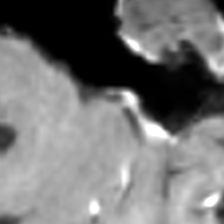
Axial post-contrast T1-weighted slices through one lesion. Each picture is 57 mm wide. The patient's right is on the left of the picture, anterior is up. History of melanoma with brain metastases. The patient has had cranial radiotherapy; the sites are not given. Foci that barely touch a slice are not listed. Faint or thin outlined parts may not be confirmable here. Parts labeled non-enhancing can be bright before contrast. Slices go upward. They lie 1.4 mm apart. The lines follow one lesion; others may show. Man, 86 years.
Slice 1: the lesion has no outline here.
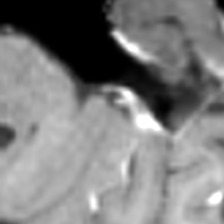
Slice 2: 7 × 6 mm.
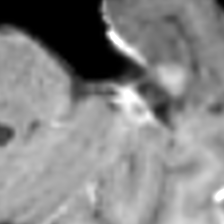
Slice 3: 11 × 8 mm.
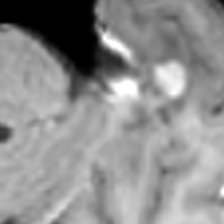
Slice 4: 11 × 8 mm.
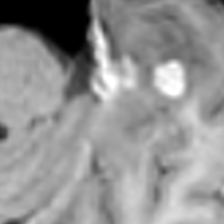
Slice 5: 11 × 9 mm.
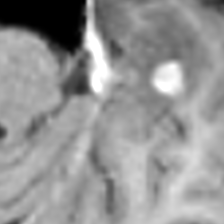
Slice 6: 12 × 11 mm.
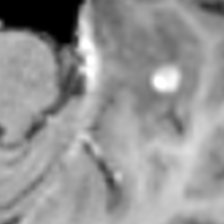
Slice 7: 9 × 8 mm.
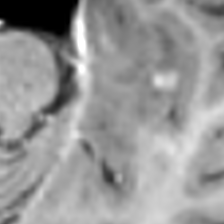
Slice 8: 7 × 7 mm.
{"lesion": "metastasis in the left temporal lobe", "size": "12 × 11 mm axial, 9 mm high, 0.50 mL"}